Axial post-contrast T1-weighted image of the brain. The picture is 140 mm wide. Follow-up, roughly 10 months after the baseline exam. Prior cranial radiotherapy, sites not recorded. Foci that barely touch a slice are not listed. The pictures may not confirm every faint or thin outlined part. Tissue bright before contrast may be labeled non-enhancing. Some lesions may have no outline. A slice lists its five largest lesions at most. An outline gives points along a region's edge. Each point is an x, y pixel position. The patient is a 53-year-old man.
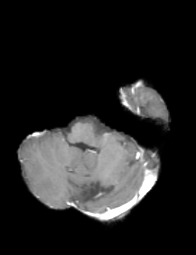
There is a surgical cavity in the left cerebellar hemisphere, 23 × 12 mm on this slice. Position: outline (96, 182) (99, 182) (99, 185) (101, 187) (107, 188) (109, 185) (113, 185) (115, 188) (113, 189) (111, 194) (100, 192) (98, 195) (95, 196) (93, 200) (86, 201) (86, 197) (89, 194) (89, 190) (95, 187). There is enhancing tissue at the cavity margin in the left cerebellar hemisphere, measuring 8 × 4 mm. Its enhancement is faint at this level. In the picture: outline (99, 192) (105, 192) (105, 194) (103, 194) (101, 197) (95, 198) (95, 195) (98, 194).